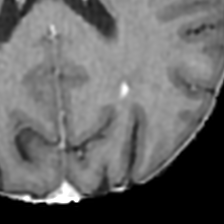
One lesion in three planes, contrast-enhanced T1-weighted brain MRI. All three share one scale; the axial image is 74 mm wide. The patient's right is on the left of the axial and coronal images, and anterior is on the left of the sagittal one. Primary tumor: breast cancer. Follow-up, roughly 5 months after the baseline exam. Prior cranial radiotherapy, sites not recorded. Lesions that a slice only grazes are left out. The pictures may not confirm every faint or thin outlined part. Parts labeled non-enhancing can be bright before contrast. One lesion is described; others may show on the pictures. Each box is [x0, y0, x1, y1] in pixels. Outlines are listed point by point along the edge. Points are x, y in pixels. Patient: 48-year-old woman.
Axial: 6 × 4 mm, outline 123,79 132,90 121,100 119,84.
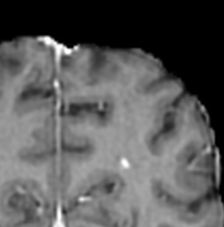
Coronal: 5 mm, box [120, 157, 131, 171].
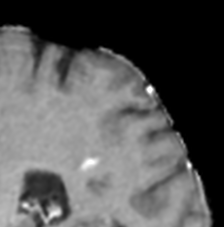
Sagittal: 7 × 5 mm, outline 87,157 98,158 99,165 89,171 81,171 80,162.
- The images show an enhancing metastasis in the left parietal lobe.
- Overall size: 6 × 4 mm axially, 5 mm craniocaudally; volume 0.06 mL.